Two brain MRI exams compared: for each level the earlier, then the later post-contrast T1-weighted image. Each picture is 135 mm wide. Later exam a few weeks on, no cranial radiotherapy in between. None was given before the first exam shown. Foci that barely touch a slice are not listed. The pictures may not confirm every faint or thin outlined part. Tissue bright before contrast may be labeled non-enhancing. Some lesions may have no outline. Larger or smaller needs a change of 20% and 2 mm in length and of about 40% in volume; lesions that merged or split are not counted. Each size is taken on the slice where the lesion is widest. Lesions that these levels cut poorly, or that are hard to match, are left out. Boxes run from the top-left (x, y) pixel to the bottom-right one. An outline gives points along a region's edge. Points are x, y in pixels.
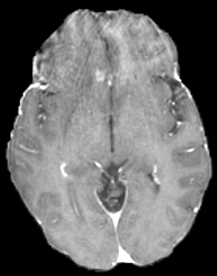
Level 1, earlier: lesion near the midline, 10 mm, box (95, 68) to (104, 81).
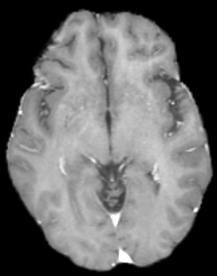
Level 1, later: the lesion near the midline has shrunk from 10 to 7 mm (volume 0.17 to 0.02 mL), box (95, 69) to (100, 78).
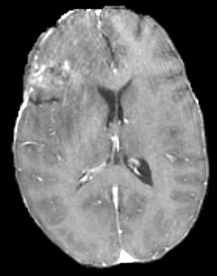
Level 2, earlier: enhancing tissue at the cavity margin in the right frontal lobe, 32 mm, parts at box (33, 64) to (39, 75) and outline 65,60 71,63 71,67 74,71 80,72 81,75 83,76 80,83 73,83 71,79 71,75 63,71 63,65.
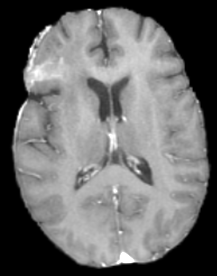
Level 2, later: the enhancing tissue at the cavity margin in the right frontal lobe has a volume of 2.2 mL, previously 0.86 mL, parts at outline 58,75 63,75 64,79 60,81 59,80 44,81 42,83 38,83 37,81 35,84 32,85 30,84 30,80 33,81 39,78 46,78 47,76 and box (59, 57) to (64, 63) and box (36, 65) to (38, 67).
Among the lesions described: one smaller.